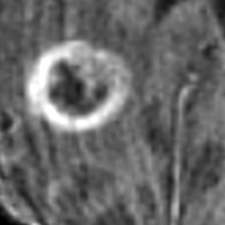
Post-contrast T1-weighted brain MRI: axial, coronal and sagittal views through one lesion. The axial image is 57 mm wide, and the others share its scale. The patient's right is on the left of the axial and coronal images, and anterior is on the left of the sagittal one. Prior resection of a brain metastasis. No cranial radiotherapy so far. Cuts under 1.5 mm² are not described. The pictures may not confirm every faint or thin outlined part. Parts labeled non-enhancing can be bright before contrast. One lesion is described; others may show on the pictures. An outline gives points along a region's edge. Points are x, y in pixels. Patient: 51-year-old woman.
Axial: 28 × 25 mm, outline 72,37 112,48 133,75 126,114 84,142 32,116 23,95 31,62.
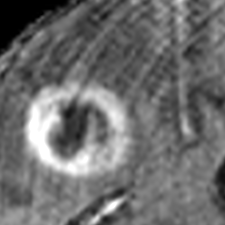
Coronal: 32 × 29 mm, outline 97,71 111,71 132,97 132,148 115,176 60,189 32,163 23,111 44,85 83,84.
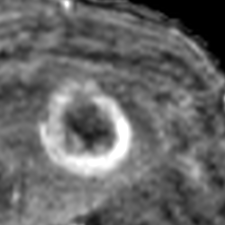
Sagittal: 33 × 25 mm, outline 61,63 76,63 76,79 106,71 140,130 137,154 107,187 61,182 40,143 38,124 60,85 52,69.
{"lesion": "metastasis in the right frontoparietal region", "size": "28 × 25 mm axial, 32 mm high, 9.8 mL", "part labeled non-enhancing": "88%"}